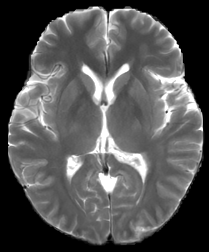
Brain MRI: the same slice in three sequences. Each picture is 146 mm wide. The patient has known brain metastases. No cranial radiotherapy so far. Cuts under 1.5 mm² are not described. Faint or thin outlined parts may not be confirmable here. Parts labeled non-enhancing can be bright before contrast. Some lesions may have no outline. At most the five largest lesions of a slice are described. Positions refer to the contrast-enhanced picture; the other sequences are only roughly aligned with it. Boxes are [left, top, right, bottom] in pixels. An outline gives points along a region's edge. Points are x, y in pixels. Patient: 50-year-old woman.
T2-weighted image.
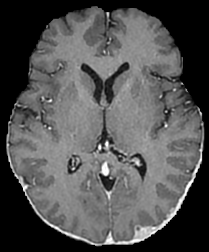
T1-weighted post-gadolinium image.
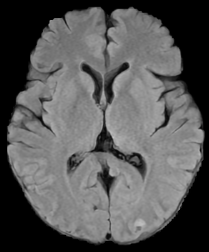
T2 FLAIR image.
Two lesions are outlined on this slice. A plaque-like enhancing deposit over the right parieto-occipital region measures 81 mm from end to end in three parts. Location in the picture: parts at box [10, 164, 12, 166] and box [12, 169, 14, 173] and (68, 234). A sheet-like enhancing lesion, 86 mm long and up to 10 mm thick, lies over the left cerebral hemisphere. Edema of 10 × 6 mm is outlined next to it on this slice. In the picture: outline 202,152 202,164 200,165 200,168 196,174 196,178 189,189 187,196 177,214 164,228 153,234 148,239 145,239 144,241 135,243 133,245 122,245 121,242 128,242 134,238 134,227 138,225 157,227 167,218 167,214 171,213 170,209 172,207 175,208 177,206 179,199 184,194 187,185 192,179 192,173 201,157.